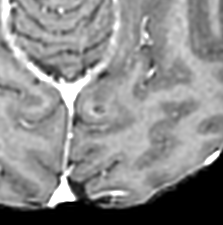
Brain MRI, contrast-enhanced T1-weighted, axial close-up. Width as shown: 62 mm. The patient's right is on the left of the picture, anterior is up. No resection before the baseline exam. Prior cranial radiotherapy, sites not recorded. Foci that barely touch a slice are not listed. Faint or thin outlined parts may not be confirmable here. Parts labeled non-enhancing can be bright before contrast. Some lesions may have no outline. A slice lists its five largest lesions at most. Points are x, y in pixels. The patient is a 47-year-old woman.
Near the tentorium on the left there is an enhancing nodule, 2 mm. Position: (91, 112).